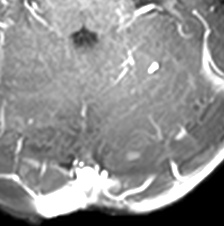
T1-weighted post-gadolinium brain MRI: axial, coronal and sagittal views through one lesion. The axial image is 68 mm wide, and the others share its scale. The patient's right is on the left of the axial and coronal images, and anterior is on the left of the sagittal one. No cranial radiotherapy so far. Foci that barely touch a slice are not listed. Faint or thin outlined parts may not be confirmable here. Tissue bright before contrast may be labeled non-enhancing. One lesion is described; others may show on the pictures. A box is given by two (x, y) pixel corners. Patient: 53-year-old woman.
Axial: 4 mm, box (126, 149)-(140, 161).
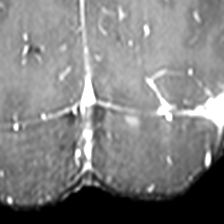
Coronal: 5 × 4 mm, box (124, 117)-(140, 128).
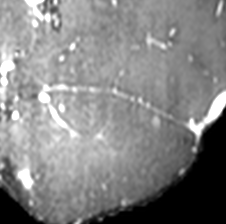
Sagittal: 4 mm, box (150, 117)-(161, 128).
There is an enhancing nodule in the left cerebellar hemisphere. It measures 4 mm in the axial plane and 4 mm in total height, with a volume of 0.03 mL.